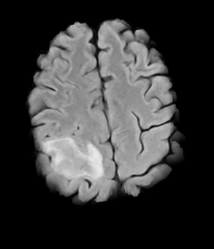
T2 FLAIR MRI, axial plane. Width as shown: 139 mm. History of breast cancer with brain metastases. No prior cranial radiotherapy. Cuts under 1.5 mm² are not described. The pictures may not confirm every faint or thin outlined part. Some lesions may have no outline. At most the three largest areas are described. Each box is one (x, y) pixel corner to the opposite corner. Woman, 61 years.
- Bright signal of 45 × 28 mm, in keeping with edema, lies around a 15 × 13 mm lesion in the right frontoparietal region. Extent of the bright signal: box (42, 137) to (104, 181).